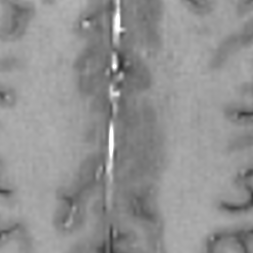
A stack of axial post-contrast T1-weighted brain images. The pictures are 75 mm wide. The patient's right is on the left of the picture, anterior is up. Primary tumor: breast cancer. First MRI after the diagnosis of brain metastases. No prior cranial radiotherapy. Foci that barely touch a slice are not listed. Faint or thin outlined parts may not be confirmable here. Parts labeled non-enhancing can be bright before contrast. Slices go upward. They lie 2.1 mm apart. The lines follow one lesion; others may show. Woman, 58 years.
Slice 1: the lesion has no outline here.
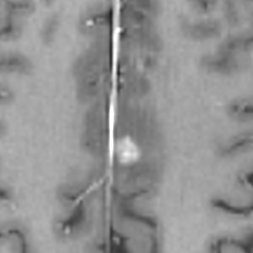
Slice 2: 10 × 8 mm.
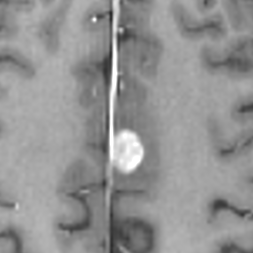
Slice 3: 14 × 11 mm.
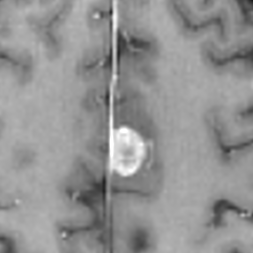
Slice 4: 15 × 12 mm.
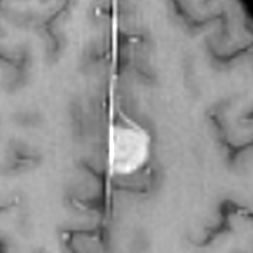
Slice 5: 16 × 14 mm.
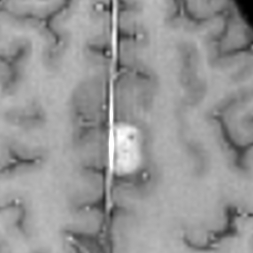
Slice 6: 16 × 10 mm.
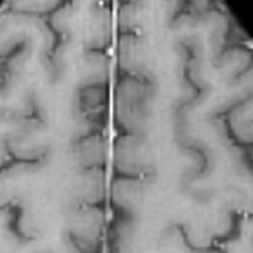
Slice 7: the lesion has no outline here.
{"lesion": "metastasis in the left cerebral hemisphere", "size": "16 × 14 mm axial, 11 mm high, 1.1 mL"}